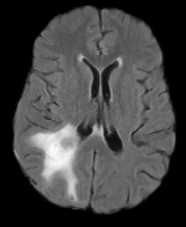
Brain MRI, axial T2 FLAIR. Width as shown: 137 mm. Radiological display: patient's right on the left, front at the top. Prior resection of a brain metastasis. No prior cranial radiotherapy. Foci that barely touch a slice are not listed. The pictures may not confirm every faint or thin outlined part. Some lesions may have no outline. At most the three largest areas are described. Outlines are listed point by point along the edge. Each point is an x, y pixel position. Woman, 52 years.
- A lesion of 14 × 12 mm in the right frontoparietal region has surrounding bright signal, in keeping with edema, over 60 × 39 mm. Extent of the bright signal: outline (66, 124) (74, 126) (78, 135) (78, 151) (73, 162) (73, 172) (78, 178) (78, 202) (67, 194) (66, 182) (60, 175) (55, 175) (50, 184) (44, 180) (44, 153) (29, 142) (34, 133) (52, 132), except outline (54, 139) (60, 140) (60, 142) (63, 143) (61, 146) (63, 147) (63, 152) (61, 153) (61, 155) (59, 157) (54, 157) (50, 152) (50, 143).